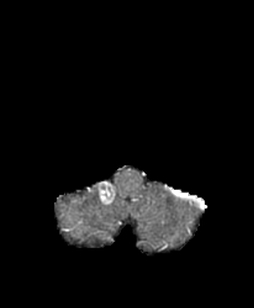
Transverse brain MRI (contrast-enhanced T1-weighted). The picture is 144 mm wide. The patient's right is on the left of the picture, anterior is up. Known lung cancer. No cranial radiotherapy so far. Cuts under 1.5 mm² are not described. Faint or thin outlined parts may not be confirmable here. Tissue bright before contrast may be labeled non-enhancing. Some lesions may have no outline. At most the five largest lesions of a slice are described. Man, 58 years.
- In the right cerebellar hemisphere there is an enhancing metastasis, 13 × 10 mm.